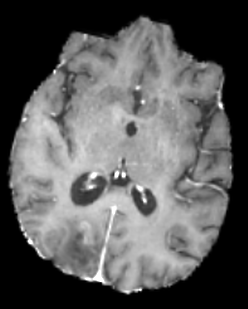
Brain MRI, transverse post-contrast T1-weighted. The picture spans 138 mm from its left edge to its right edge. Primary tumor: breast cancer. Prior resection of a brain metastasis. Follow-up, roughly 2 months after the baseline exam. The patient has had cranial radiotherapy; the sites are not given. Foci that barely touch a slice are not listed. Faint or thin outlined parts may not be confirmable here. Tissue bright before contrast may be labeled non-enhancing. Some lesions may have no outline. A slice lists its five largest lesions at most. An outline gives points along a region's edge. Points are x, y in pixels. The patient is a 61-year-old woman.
- There is a surgical cavity in the right parieto-occipital region, 33 × 27 mm on this slice. Position: outline 75,224 79,224 81,230 85,230 82,243 101,250 101,256 97,258 98,273 91,281 82,281 73,274 63,273 54,264 73,255 75,244 71,232.
- Enhancement along the surgical cavity in the right parieto-occipital region measures 14 mm long and up to 6 mm thick. Its enhancement is faint at this level. In the picture: outline 81,221 87,221 92,224 93,244 82,244 85,231 79,230 79,224.